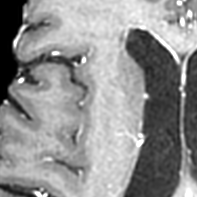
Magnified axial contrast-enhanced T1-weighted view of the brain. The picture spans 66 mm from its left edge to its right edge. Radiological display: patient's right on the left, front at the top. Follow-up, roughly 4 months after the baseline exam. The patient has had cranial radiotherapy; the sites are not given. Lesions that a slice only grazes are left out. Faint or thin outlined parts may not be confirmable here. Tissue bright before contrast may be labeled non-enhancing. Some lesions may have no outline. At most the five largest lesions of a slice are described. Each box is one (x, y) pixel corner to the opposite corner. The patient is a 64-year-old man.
{"lesion 1": "enhancing metastasis in the right deep gray matter, 3 mm; box (144, 92) to (150, 100)"}